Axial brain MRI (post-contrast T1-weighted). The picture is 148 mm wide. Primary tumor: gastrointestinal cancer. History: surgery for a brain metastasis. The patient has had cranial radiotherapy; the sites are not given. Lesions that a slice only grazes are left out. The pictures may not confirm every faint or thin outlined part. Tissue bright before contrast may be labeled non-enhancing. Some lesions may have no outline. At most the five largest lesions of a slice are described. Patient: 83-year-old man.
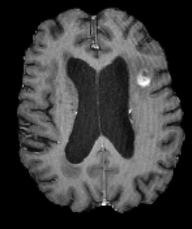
- Postoperative cavity in the right parietal lobe, 12 × 9 mm.
- There is a metastatic lesion in the left frontal lobe, measuring 15 × 12 mm. A non-enhancing core lies within it.